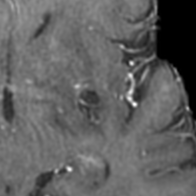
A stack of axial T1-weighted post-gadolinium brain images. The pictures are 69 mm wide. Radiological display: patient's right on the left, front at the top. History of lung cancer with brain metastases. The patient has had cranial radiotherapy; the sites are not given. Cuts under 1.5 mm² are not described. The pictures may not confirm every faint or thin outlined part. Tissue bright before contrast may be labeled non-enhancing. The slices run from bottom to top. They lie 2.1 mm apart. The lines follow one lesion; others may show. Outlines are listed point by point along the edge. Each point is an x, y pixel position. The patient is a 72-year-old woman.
Slice 1: the lesion has no outline here.
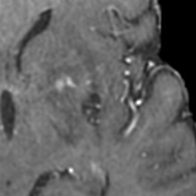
Slice 2: 6 × 4 mm, outline 60,75 67,76 67,85 57,91 53,84.
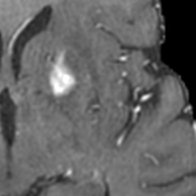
Slice 3: 16 × 11 mm, outline 62,53 64,64 77,79 77,85 67,95 55,97 49,88 47,74 53,66 55,58.
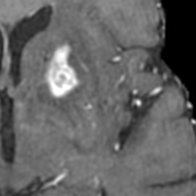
Slice 4: 20 × 13 mm, outline 66,42 73,48 69,62 81,85 67,97 54,99 45,84 45,70 55,49.
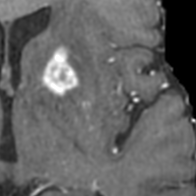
Slice 5: 19 × 14 mm, outline 61,43 69,47 69,58 77,71 79,85 63,97 54,97 41,84 41,74.
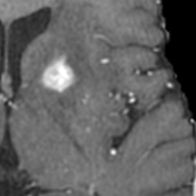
Slice 6: 14 × 14 mm, outline 63,54 67,55 68,62 77,75 77,81 65,93 57,93 41,85 39,74 50,61.
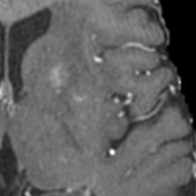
Slice 7: 9 × 7 mm, faint, outline 56,63 62,64 62,70 67,73 65,85 61,87 53,87 49,84 49,69.
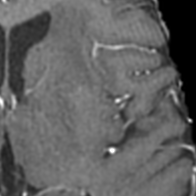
Slice 8: the lesion has no outline here.
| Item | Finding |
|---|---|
| Lesion | enhancing metastasis in the left deep gray matter |
| Size | 20 × 13 mm axial, 13 mm high, 1.2 mL |